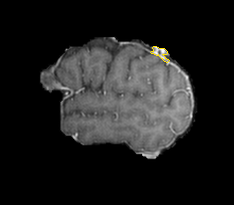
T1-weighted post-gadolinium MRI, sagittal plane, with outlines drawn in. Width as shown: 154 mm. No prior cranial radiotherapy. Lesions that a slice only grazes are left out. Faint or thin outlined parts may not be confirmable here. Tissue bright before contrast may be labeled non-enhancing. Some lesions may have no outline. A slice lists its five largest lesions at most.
Yellow: tumor.
There is a plaque-like enhancing deposit over the right parietal region, measuring 14 mm long and up to 4 mm thick.